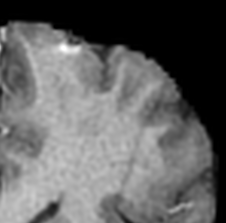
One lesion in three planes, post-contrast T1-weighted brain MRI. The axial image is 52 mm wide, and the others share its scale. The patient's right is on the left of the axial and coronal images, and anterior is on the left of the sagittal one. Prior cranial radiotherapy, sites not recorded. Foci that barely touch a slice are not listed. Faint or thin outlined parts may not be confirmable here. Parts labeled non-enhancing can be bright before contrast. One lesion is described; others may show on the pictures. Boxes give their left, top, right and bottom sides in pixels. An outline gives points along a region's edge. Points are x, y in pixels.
Axial: 6 × 3 mm, box left=60, top=39, right=81, bottom=54.
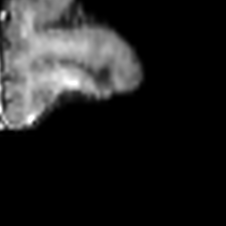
Coronal: 7 × 4 mm, box left=51, top=78, right=82, bottom=91.
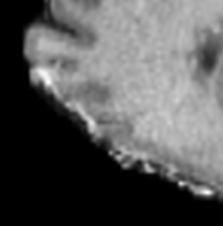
Sagittal: 6 × 2 mm, outline (40, 70) (46, 72) (49, 77) (56, 84) (57, 86) (56, 90) (52, 90) (48, 85) (39, 80) (38, 73).
- The images show a metastatic lesion in the left frontal lobe.
- It measures 6 × 3 mm in the axial plane and 5 mm in total height, with a volume of 0.04 mL.